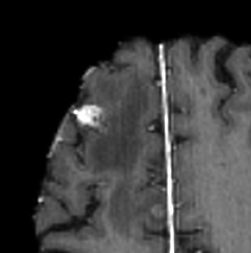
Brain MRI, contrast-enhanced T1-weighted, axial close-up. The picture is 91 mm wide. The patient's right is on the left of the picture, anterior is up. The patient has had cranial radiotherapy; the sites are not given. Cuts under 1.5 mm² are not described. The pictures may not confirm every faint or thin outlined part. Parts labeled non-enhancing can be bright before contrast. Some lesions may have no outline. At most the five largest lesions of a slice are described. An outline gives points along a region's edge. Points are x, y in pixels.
In the right frontal lobe there is an enhancing metastasis, 11 × 10 mm. In the picture: outline (84, 105) (98, 105) (102, 108) (104, 118) (99, 127) (77, 125) (75, 112). A faint lesion in the paramedian frontal region measures 6 × 5 mm. In the picture: outline (154, 203) (164, 203) (164, 218) (151, 215).